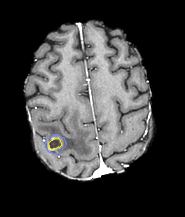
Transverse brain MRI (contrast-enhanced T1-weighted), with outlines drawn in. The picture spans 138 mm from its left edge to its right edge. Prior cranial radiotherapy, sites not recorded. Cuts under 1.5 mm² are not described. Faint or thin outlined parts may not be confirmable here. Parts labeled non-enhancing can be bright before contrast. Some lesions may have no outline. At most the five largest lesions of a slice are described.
Blue: tumor; yellow: non-enhancing core.
A faint lesion in the right frontoparietal region measures 15 × 14 mm.